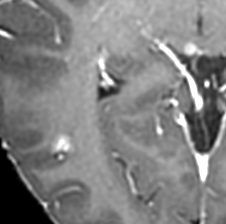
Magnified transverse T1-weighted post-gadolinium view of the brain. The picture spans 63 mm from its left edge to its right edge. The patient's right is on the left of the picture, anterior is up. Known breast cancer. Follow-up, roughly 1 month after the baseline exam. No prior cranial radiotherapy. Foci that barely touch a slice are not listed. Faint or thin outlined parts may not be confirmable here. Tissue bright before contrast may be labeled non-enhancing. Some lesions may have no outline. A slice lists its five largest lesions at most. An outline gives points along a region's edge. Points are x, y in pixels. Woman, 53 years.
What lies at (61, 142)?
An enhancing lesion, 8 × 7 mm, lies in the right temporo-occipital region.
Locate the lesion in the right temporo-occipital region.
Outline 58,132 66,132 69,135 75,147 73,153 67,151 54,155 49,153 52,138.
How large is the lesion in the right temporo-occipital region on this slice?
About 8 × 7 mm.